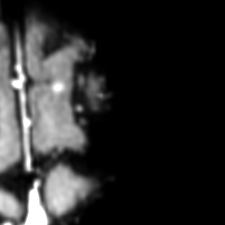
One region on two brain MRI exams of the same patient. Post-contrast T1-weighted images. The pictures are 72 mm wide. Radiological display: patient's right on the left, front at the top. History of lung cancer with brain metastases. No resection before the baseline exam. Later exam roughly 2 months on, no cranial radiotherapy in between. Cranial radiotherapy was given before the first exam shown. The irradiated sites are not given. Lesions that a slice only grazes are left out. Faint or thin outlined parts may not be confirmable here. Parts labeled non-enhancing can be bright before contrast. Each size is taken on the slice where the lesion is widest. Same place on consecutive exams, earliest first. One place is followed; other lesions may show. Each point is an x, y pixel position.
First exam: 4 mm, 0.02 mL, (58, 86).
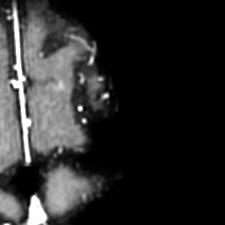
Second exam: 4 mm, 0.02 mL, (60, 86).
A metastasis in the left frontal lobe is followed. On the second exam, it measures 4 mm against 4 mm before (volume 0.02 to 0.02 mL).